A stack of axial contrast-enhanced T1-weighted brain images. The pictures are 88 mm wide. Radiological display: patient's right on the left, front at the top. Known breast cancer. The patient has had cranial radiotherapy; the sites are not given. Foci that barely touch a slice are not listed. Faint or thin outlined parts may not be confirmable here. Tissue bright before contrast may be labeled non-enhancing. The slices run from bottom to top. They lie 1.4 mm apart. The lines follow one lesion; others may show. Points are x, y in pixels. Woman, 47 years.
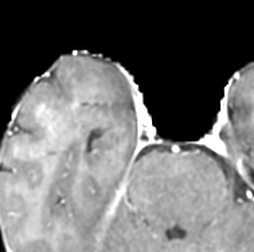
Slice 1: the lesion has no outline here.
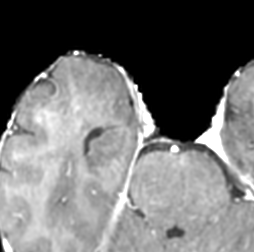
Slice 2: 4 mm, with a part labeled non-enhancing, (101, 188).
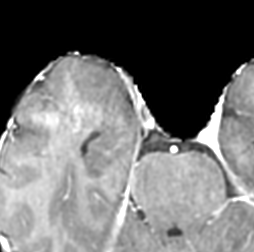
Slice 3: 4 mm, with a part labeled non-enhancing, (101, 188).
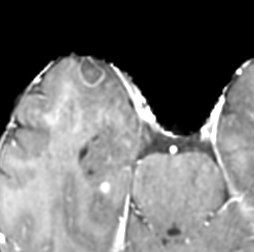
Slice 4: 6 × 4 mm, with a part labeled non-enhancing, (103, 188).
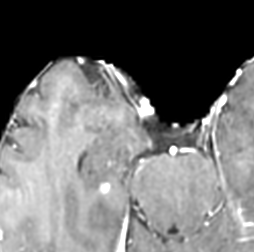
Slice 5: 6 × 5 mm, with a part labeled non-enhancing, (104, 187).
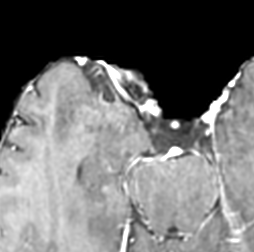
Slice 6: 5 mm, with a part labeled non-enhancing, (101, 188).
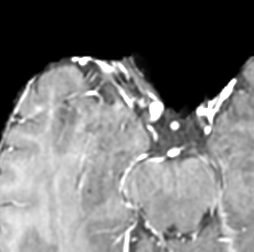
Slice 7: 3 mm, with a part labeled non-enhancing, (101, 190).
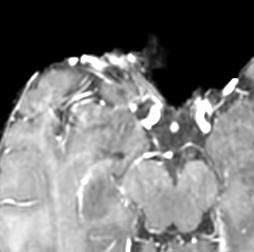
Slice 8: the lesion has no outline here.
There is a metastatic lesion in the right temporal lobe. Overall size: 6 × 5 mm axially, 8 mm craniocaudally; volume 0.10 mL. The part labeled non-enhancing makes up 84% of its volume.